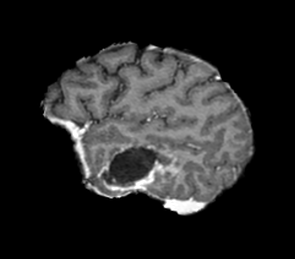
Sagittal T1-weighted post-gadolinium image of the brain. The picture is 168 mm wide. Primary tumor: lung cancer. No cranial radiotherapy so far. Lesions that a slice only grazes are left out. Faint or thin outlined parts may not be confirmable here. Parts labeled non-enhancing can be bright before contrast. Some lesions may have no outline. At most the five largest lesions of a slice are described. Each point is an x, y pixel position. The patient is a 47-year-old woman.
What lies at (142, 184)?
There is enhancement along the surgical cavity in the left temporal lobe, measuring 49 × 25 mm in four parts.